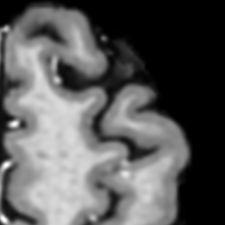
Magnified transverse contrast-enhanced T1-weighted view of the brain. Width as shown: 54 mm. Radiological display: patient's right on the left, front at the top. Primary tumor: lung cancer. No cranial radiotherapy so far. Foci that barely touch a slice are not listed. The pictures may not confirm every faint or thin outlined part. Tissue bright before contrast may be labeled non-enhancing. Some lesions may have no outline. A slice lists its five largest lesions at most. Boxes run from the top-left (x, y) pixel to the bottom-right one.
In the left frontal lobe there is a metastasis, 2 mm. Position: box (120, 171) to (130, 179).